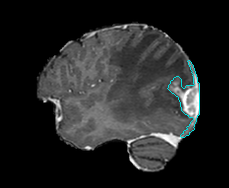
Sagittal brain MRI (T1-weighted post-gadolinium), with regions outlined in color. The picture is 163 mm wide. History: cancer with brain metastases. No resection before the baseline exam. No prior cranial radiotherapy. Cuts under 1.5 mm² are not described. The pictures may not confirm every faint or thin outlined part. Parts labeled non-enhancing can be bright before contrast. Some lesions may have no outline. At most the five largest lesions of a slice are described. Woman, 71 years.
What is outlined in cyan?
A metastasis, 54 × 24 mm, lies in the left parieto-occipital region.